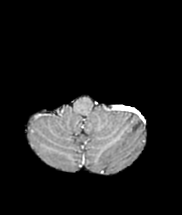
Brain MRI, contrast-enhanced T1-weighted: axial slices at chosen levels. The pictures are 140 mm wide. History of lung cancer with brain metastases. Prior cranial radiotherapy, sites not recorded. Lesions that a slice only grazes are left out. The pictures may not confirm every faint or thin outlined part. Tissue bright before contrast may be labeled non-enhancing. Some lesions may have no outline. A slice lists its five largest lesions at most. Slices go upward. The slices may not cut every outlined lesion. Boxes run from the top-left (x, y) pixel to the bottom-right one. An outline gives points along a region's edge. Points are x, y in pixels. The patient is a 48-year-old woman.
Slice 1: Enhancing lesion in the right cerebellar hemisphere, 4 mm, box (30, 129) to (35, 134).
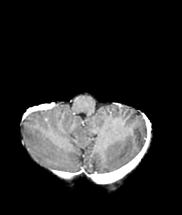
Slice 2: Metastasis in the right cerebellar hemisphere, 3 mm, box (45, 118) to (48, 122); enhancing nodule in the cerebellum near the midline, 5 mm, box (89, 164) to (93, 170).
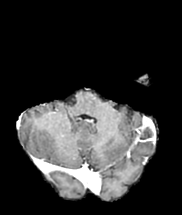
Slice 3: Lesion in the right cerebellar hemisphere, 2 mm, box (62, 135) to (64, 137).
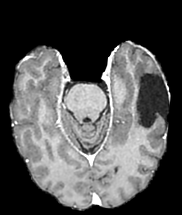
Slice 4: Faint lesion in the left temporal lobe, 2 mm, box (137, 138) to (139, 141); surgical cavity in the left temporal lobe, 42 × 27 mm; outline 145,74 160,75 169,95 169,106 156,115 151,127 139,124 136,107 139,83.
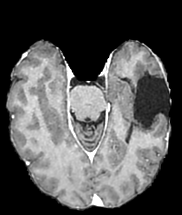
Slice 5: Enhancing lesion near the tentorium on the right, 3 mm, box (75, 144) to (78, 147); surgical cavity in the left temporal lobe, 43 × 28 mm; outline 147,73 164,78 170,105 166,114 158,115 151,127 143,128 134,119 134,100 139,79.
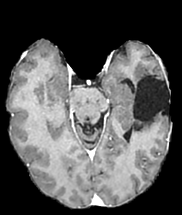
Slice 6: Surgical cavity in the left temporal lobe, 46 × 30 mm; outline 147,74 166,81 170,95 169,109 164,115 160,112 158,114 153,123 135,131 134,123 142,123 134,119 135,93 138,82.
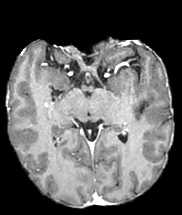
Slice 7: Lesion in the right temporo-insular region, 2 mm, box (40, 86) to (42, 88); metastatic lesion in the right cerebral hemisphere, 6 × 3 mm, outline 45,102 48,103 48,107 46,109 44,108; surgical cavity in the left temporal lobe, 12 × 7 mm; outline 143,100 148,101 148,106 145,108 144,111 141,114 139,113 139,104.
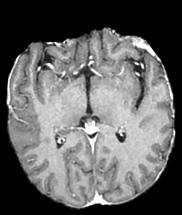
Slice 8: Metastasis in the right parieto-occipital region, 3 mm, box (72, 194) to (76, 197).
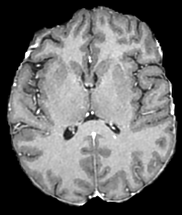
Slice 9: Enhancing metastasis in the left cerebral hemisphere, 5 mm, box (113, 135) to (116, 141).
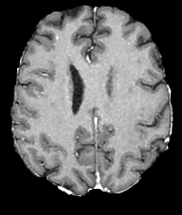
Slice 10: Enhancing nodule in the right frontal lobe, 3 mm, box (55, 36) to (59, 40).
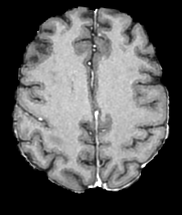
Slice 11: Enhancing lesion in the right frontoparietal region, 5 mm, box (37, 117) to (43, 122); enhancing lesion in the paramedian frontal region, 2 mm, box (98, 34) to (101, 36).
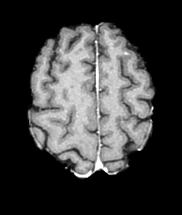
Slice 12: Metastasis in the left frontal lobe, 4 mm, box (124, 52) to (128, 56).
- Number of metastases: 14; total tumor volume 0.23 mL.
- The largest by volume, 6 × 3 mm, is in the right cerebral hemisphere.
- Surgical cavity in the left temporal lobe, 46 × 30 mm, with no outlined tumor touching it.